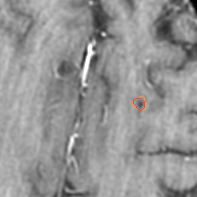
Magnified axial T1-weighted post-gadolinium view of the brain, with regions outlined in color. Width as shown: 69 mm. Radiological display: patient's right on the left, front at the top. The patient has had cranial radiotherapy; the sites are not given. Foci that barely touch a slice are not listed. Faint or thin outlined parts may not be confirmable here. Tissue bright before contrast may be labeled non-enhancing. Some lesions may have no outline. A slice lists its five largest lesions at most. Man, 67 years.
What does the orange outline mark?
A faint lesion in the left frontal lobe measures 5 × 5 mm.
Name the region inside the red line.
The non-enhancing core, 4 mm.